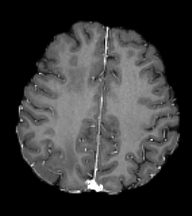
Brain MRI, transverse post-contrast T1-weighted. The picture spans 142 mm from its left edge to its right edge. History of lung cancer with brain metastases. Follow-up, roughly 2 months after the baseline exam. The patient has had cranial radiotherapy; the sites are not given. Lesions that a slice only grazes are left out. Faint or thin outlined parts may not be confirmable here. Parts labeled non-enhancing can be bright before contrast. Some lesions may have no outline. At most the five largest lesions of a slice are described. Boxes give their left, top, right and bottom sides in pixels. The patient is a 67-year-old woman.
{"lesion 1": "enhancing metastasis in the paramedian parieto-occipital region, 4 mm; box left=85, top=180, right=89, bottom=184"}